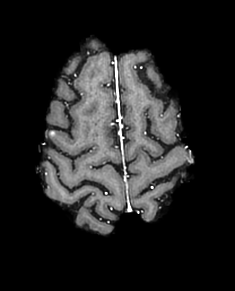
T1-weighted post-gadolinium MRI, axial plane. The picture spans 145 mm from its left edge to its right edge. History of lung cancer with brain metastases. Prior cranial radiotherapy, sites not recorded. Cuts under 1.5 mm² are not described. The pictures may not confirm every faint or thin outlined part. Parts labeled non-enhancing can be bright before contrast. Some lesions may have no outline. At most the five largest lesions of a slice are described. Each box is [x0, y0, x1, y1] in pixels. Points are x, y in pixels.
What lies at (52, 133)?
An enhancing metastasis, 4 mm, lies in the right frontal lobe.
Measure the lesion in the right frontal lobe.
About 4 mm.
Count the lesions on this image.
One: 4 mm in the right frontal lobe.